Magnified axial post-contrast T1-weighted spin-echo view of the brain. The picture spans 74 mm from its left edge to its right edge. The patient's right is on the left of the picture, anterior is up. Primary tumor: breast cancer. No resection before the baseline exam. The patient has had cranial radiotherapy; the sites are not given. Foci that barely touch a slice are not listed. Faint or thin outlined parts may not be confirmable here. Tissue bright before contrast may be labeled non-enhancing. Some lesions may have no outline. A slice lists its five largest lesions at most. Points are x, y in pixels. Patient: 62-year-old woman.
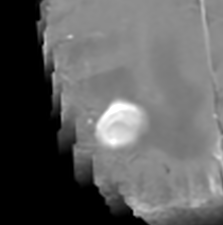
- An enhancing metastasis in the right frontoparietal region measures 20 × 18 mm. It enhances as a rim around a non-enhancing center. Position: (125, 126).